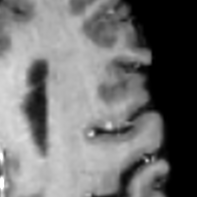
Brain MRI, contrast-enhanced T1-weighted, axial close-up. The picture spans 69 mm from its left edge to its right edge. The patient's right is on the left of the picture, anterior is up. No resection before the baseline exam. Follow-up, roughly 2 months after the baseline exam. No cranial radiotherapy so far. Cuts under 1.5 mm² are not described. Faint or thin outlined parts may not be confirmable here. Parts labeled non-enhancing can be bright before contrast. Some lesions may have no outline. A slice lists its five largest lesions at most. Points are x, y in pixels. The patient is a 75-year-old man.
{"lesion 1": "enhancing nodule in the left frontal lobe, 3 mm; (108, 125)"}